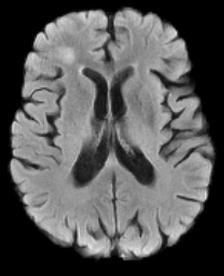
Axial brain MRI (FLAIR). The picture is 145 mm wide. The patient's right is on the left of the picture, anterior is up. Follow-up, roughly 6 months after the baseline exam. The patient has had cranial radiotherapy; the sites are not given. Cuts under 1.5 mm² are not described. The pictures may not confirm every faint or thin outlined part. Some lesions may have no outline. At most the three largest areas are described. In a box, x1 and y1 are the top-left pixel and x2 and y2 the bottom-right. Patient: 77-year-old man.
Findings: An area of bright signal 12 × 11 mm across, edema or treatment change, touches no outlined lesion on this slice. Extent of the bright signal: box x1=58 y1=47 x2=76 y2=63.